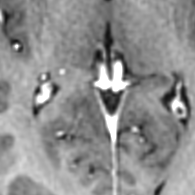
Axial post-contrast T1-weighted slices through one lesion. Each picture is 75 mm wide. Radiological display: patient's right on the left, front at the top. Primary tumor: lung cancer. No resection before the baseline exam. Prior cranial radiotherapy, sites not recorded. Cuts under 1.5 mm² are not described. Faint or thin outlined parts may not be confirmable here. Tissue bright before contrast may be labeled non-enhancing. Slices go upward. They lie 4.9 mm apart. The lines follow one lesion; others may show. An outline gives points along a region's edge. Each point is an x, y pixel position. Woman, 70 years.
Slice 1: the lesion has no outline here.
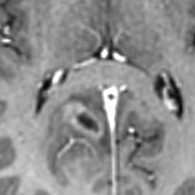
Slice 2: 18 × 12 mm, with a non-enhancing core, outline 71,101 82,102 100,117 104,133 99,140 81,135 65,123 63,112.
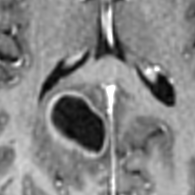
Slice 3: 30 × 22 mm, with a non-enhancing core, outline 61,90 84,92 108,119 110,147 102,158 84,159 51,141 44,113.
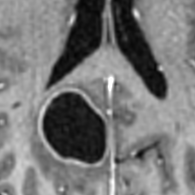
Slice 4: 34 × 27 mm, with a non-enhancing core, outline 66,86 86,91 108,116 112,150 98,170 55,161 39,138 41,105.
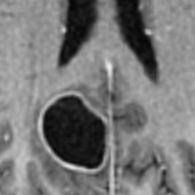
Slice 5: 35 × 27 mm, with a non-enhancing core, outline 65,90 82,91 108,116 112,150 99,174 64,170 39,140 35,120 42,105.
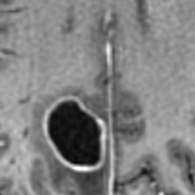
Slice 6: 32 × 24 mm, with a non-enhancing core, outline 71,92 108,124 108,158 93,174 60,166 40,131 44,108.
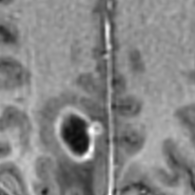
Slice 7: 23 × 19 mm, with a non-enhancing core, outline 66,104 103,126 94,156 82,165 69,160 54,137 54,121.
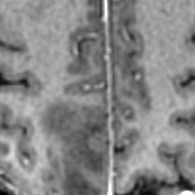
Slice 8: the lesion has no outline here.
Findings: The images show a ring-enhancing metastasis in the right parieto-occipital region. Overall size: 35 × 27 mm axially, 31 mm craniocaudally; volume 14 mL. About 61% of the lesion does not enhance.